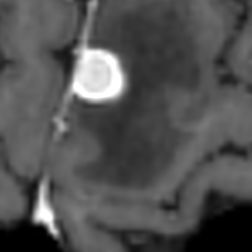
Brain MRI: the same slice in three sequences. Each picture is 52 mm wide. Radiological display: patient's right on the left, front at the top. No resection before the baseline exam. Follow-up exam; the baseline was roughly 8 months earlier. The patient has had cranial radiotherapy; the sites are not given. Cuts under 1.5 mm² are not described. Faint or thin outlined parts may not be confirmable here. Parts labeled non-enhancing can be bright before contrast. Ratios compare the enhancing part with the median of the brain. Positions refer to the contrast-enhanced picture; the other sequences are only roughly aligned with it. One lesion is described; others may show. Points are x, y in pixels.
Post-contrast T1-weighted image.
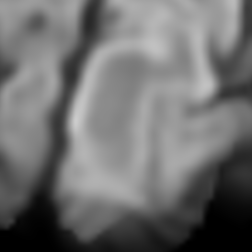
Diffusion-weighted image.
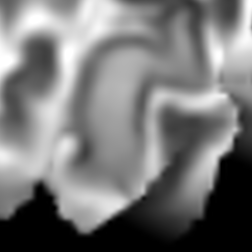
ADC map.
There is a metastatic lesion in the left frontal lobe, measuring 13 × 12 mm. In the picture: (98, 79). The ADC of the enhancing part is about 1.7 times that of brain.